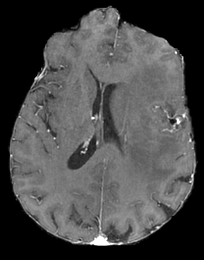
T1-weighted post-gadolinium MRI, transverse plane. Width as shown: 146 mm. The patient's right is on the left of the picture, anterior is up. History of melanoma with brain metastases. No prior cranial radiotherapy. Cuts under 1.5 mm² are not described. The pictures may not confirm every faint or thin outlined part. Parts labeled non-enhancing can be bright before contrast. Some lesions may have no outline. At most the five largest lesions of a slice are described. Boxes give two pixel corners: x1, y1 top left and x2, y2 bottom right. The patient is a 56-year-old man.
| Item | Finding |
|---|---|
| Cavity | in the left frontal lobe, 17 × 15 mm; box x1=161 y1=112 x2=184 y2=132 |